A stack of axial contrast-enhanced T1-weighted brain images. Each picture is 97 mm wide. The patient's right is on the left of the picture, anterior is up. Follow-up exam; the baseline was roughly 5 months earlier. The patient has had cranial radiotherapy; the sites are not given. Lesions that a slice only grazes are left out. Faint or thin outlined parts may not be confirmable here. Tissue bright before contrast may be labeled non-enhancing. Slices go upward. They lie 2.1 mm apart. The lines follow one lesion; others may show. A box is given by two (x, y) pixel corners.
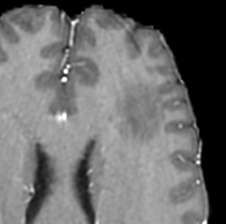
Slice 1: the lesion has no outline here.
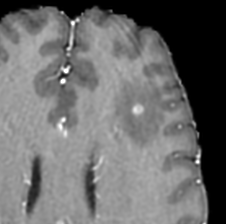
Slice 2: 7 × 6 mm, box (130, 103)-(145, 117).
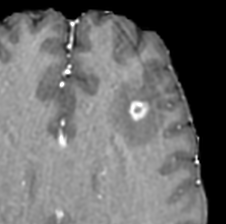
Slice 3: 11 × 10 mm, box (127, 99)-(152, 122).
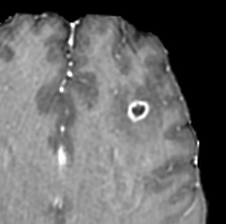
Slice 4: 12 × 10 mm, with a non-enhancing core, box (127, 99)-(150, 124).
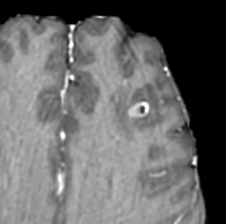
Slice 5: 11 × 8 mm, with a non-enhancing core, box (127, 101)-(150, 119).
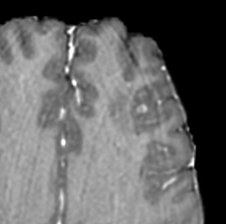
Slice 6: 6 × 5 mm, faint, box (135, 103)-(148, 114).
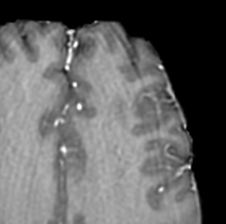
Slice 7: the lesion has no outline here.
There is an enhancing lesion in the left frontal lobe. Overall size: 12 × 10 mm axially, 10 mm craniocaudally; volume 0.52 mL. The non-enhancing core makes up 11% of its volume.